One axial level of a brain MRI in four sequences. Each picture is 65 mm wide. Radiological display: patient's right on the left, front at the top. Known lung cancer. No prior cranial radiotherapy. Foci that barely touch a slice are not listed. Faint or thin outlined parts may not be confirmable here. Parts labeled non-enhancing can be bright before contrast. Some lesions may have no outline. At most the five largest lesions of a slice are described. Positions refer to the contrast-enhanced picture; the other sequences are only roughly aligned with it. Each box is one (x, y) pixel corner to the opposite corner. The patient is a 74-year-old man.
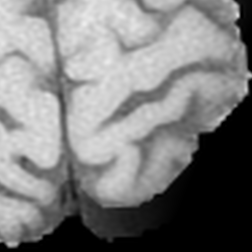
Unenhanced T1-weighted image.
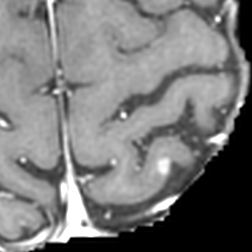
T1-weighted post-gadolinium image.
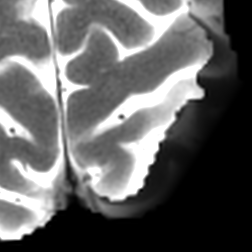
T2-weighted image.
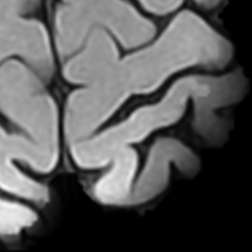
FLAIR image.
{"lesion 1": "enhancing lesion in the left parietal lobe, 5 × 4 mm; box (156, 158) to (170, 177)"}